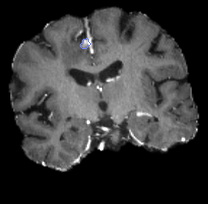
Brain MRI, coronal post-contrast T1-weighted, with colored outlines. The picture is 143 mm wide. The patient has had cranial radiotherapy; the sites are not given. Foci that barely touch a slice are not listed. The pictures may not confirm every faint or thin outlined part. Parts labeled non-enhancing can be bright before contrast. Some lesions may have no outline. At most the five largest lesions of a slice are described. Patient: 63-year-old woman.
Blue: tumor.
{"lesion 1": "enhancing lesion in the paramedian frontal region, 7 × 6 mm"}